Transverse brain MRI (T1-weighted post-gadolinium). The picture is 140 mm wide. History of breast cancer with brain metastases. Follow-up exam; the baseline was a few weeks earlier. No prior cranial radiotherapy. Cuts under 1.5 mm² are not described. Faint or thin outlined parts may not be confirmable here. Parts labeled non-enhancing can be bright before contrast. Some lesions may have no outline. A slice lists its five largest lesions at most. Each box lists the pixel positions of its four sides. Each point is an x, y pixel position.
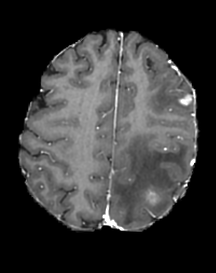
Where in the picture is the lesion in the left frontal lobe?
Box left=178, top=94, right=192, bottom=107.
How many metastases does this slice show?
Two: 12 × 12 mm in the left parietal lobe and 10 × 8 mm in the left frontal lobe.